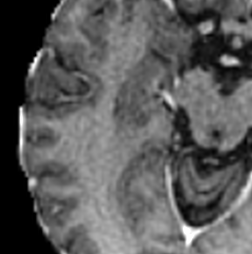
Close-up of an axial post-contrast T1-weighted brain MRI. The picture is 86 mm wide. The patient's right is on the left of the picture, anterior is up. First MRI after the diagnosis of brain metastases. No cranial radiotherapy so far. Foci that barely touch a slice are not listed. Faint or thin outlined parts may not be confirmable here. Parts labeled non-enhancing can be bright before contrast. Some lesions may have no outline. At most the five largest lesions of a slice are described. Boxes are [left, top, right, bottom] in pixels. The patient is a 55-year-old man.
A sheet-like enhancing lesion, 18 mm long and up to 2 mm thick, lies over the right temporal region. In the picture: box [20, 106, 26, 157].